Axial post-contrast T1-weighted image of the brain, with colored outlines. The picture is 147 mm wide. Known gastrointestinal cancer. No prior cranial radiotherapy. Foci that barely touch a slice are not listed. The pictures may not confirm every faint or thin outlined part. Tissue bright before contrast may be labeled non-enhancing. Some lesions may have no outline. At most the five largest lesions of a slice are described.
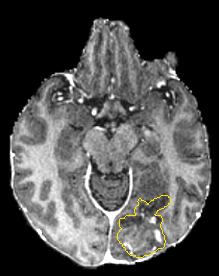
Yellow: surgical cavity.
{"cavity": "near the tentorium on the left, 47 × 35 mm"}